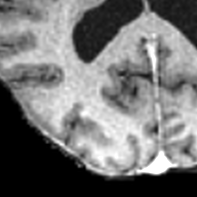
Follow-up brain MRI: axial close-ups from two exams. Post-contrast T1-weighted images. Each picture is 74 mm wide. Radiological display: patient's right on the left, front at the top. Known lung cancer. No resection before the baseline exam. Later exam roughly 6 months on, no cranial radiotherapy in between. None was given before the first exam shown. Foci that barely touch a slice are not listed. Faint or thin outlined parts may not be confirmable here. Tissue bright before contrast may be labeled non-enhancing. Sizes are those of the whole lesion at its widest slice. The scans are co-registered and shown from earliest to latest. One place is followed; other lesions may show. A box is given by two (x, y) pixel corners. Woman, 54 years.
First exam: 6 × 3 mm, 0.02 mL, box (80, 108)-(90, 116).
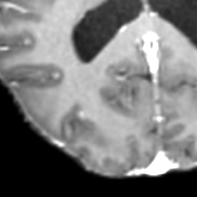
Second exam: 3 mm, 0.01 mL, faint, box (76, 112)-(82, 118).
Findings: Target: a lesion in the right parieto-occipital region. On the second exam, it has shrunk from 6 to 3 mm.
Impression: Smaller lesion in the right parieto-occipital region.